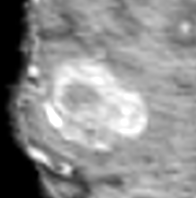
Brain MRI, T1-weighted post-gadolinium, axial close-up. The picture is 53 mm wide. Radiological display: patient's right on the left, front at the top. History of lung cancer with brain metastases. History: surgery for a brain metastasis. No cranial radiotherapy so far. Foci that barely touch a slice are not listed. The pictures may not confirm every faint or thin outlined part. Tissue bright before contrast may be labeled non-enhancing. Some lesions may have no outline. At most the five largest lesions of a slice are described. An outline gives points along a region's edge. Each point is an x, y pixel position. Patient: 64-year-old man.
- In the right frontoparietal region there is a lesion, 30 × 24 mm. It has a part labeled non-enhancing. Position: outline (65, 59) (103, 62) (142, 96) (148, 128) (134, 140) (119, 140) (107, 153) (84, 153) (63, 140) (46, 118) (43, 100) (53, 94) (54, 70).